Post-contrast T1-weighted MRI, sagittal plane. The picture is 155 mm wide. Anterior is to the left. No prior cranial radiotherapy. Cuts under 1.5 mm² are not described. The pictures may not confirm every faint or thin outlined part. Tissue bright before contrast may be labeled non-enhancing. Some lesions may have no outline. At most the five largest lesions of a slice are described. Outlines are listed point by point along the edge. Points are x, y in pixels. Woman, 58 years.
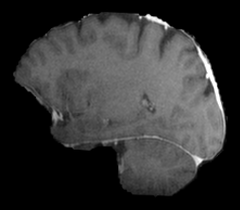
Findings: A sheet-like enhancing lesion over the left frontoparietal region measures 16 mm long and up to 4 mm thick. In the picture: outline 147,14 150,14 152,16 157,16 158,18 161,18 163,21 167,22 169,26 165,26 163,24 160,24 156,22 152,22 146,18.
Impression: Thin, surface-based enhancing metastasis over the left frontoparietal region.